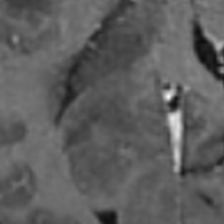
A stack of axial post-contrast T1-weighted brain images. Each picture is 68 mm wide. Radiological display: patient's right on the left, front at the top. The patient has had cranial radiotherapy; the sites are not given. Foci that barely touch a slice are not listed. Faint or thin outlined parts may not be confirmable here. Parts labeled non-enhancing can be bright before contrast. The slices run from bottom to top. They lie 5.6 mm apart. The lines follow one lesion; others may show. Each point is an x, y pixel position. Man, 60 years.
Slice 1: the lesion has no outline here.
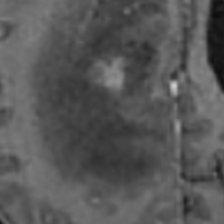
Slice 2: 11 × 10 mm, (110, 71).
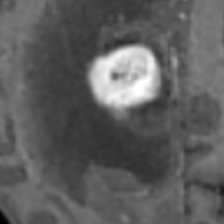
Slice 3: 24 × 24 mm, (121, 79).
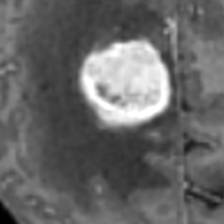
Slice 4: 32 × 30 mm, (127, 84).
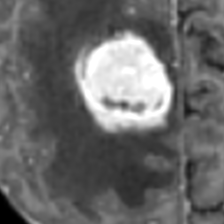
Slice 5: 35 × 31 mm, (125, 86).
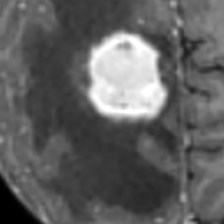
Slice 6: 31 × 27 mm, (125, 86).
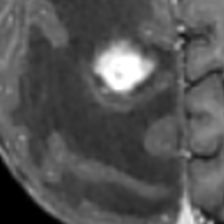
Slice 7: 20 × 19 mm, (121, 68).
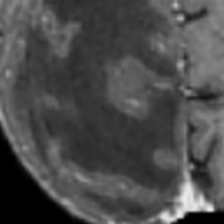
Slice 8: the lesion has no outline here.
{"lesion": "enhancing metastasis in the right cerebral hemisphere", "size": "35 × 31 mm axial, 36 mm high, 15 mL"}